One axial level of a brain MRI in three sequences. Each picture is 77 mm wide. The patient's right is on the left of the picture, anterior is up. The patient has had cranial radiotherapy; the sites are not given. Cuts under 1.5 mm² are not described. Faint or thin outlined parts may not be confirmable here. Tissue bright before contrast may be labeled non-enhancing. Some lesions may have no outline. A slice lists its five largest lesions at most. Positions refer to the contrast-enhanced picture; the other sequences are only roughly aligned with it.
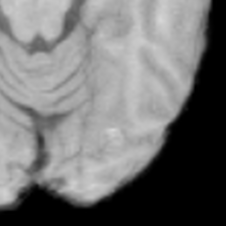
Unenhanced T1-weighted image.
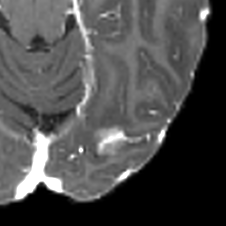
Post-contrast T1-weighted image.
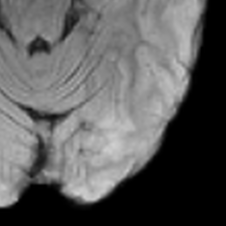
FLAIR image.
An enhancing metastasis, 13 × 11 mm, lies near the tentorium on the left. Bright T2/FLAIR signal (edema or treatment change) of 9 × 5 mm is outlined beside it.